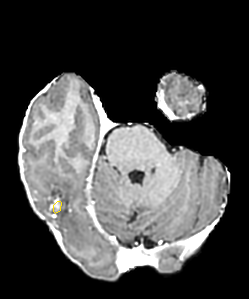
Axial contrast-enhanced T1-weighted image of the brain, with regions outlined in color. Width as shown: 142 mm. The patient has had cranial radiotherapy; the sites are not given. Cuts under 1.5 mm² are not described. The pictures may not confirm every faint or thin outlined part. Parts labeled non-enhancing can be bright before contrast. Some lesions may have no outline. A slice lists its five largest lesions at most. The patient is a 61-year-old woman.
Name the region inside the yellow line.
There is enhancement along the surgical cavity in the right temporal lobe, measuring 7 × 4 mm.